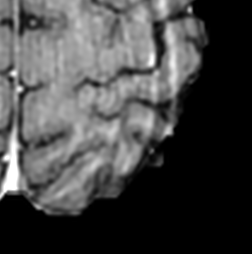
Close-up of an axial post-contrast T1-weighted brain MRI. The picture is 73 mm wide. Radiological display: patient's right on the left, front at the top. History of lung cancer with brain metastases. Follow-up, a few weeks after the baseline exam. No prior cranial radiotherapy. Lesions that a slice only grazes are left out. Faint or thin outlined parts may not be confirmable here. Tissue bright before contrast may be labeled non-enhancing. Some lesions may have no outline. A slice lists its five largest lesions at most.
- There is an enhancing lesion in the left frontoparietal region, measuring 5 mm.